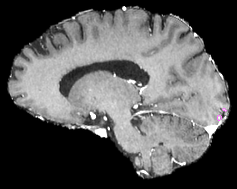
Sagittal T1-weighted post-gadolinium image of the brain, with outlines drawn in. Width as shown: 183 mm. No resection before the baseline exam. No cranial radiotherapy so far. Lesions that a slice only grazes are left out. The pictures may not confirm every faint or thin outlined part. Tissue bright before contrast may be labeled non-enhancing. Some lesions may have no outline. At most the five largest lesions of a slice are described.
Magenta: tumor.
An enhancing lesion, 10 × 3 mm in two parts, lies in the left occipital lobe.